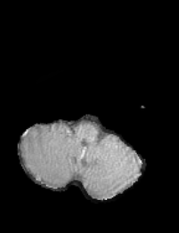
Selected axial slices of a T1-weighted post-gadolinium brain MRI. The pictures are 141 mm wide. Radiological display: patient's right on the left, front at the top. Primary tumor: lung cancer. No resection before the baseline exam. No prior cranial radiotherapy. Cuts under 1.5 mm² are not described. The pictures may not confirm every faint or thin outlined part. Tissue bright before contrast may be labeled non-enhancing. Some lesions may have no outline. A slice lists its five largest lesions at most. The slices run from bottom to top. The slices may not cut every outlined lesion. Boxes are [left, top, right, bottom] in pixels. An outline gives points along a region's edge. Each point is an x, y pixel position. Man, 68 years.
Slice 1: No metastasis recorded here.
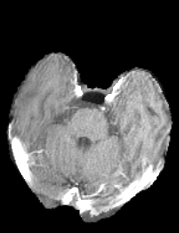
Slice 2: No metastasis is outlined at this level.
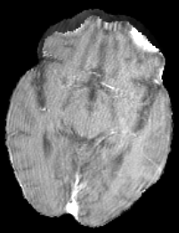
Slice 3: No lesion marked on this slice.
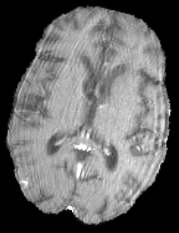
Slice 4: Metastasis in the right parieto-occipital region, 8 × 8 mm in two parts.
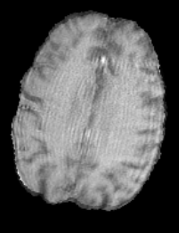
Slice 5: No metastasis recorded here.
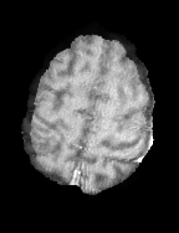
Slice 6: No lesion marked on this slice.
- A single metastasis is outlined in the right parieto-occipital region: 8 × 8 mm, 0.23 mL.